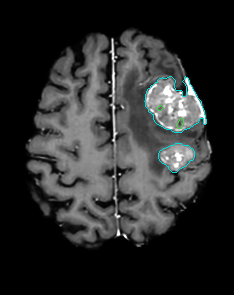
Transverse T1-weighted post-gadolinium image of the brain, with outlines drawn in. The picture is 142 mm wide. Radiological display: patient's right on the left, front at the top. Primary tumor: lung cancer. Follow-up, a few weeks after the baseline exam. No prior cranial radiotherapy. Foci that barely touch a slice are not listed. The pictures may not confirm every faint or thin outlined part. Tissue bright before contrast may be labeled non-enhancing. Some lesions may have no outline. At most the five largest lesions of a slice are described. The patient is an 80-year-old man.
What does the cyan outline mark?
In the left frontal lobe there is an enhancing lesion, 41 × 33 mm. It is partly non-enhancing. In the left frontoparietal region there is an enhancing mass, 22 × 17 mm.
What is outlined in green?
The non-enhancing core, 6 × 3 mm.